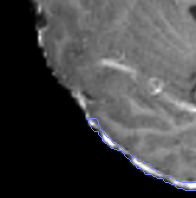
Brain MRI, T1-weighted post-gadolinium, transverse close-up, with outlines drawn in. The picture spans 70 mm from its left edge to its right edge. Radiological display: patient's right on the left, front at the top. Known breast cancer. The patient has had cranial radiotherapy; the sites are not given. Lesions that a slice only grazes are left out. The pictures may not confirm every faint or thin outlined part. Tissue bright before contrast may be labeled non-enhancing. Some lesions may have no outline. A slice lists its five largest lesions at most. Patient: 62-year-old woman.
Blue: tumor.
{"lesion 1": "sheet-like enhancing lesion on the right, 46 mm from end to end in two parts in the part shown"}